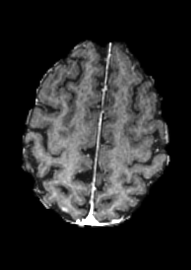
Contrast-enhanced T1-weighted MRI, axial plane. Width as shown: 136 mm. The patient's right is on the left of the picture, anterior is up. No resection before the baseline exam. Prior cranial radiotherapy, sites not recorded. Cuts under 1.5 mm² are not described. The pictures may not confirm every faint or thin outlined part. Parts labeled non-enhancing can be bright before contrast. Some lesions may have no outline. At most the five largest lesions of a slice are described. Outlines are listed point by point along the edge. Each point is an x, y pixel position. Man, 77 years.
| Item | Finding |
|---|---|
| Lesion 1 | enhancing metastasis in the right parietal lobe, 6 × 4 mm; outline (62, 206) (65, 206) (69, 209) (69, 212) (65, 213) (64, 211) (62, 211) (61, 208) |